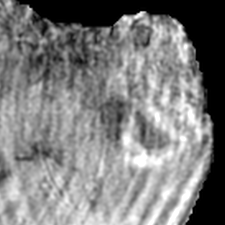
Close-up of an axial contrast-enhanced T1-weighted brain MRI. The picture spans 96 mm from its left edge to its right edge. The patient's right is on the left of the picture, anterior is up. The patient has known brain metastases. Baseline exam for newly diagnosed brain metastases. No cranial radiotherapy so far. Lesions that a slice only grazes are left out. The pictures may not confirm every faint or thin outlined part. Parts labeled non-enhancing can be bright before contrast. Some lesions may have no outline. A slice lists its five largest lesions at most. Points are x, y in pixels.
Findings: There is a surgical cavity in the left temporal lobe, 25 × 16 mm on this slice. Position: (166, 77). There is enhancement along the surgical cavity in the left cerebral hemisphere, measuring 38 × 33 mm. It is partly non-enhancing. Location in the picture: (154, 133).
Impression: Enhancing tissue at the cavity margin in the left cerebral hemisphere.